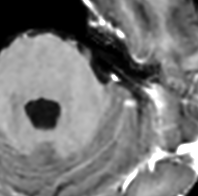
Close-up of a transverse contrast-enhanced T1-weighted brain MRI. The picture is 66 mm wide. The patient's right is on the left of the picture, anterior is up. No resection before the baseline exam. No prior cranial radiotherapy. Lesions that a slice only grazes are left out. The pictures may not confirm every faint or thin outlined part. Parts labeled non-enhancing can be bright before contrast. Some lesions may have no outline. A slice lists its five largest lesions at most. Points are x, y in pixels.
- There is an enhancing nodule in the left cerebellar hemisphere, measuring 5 mm. Position: (129, 103).